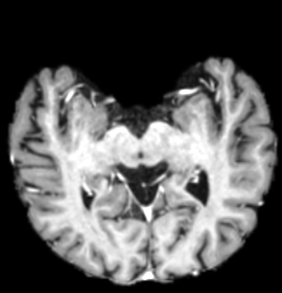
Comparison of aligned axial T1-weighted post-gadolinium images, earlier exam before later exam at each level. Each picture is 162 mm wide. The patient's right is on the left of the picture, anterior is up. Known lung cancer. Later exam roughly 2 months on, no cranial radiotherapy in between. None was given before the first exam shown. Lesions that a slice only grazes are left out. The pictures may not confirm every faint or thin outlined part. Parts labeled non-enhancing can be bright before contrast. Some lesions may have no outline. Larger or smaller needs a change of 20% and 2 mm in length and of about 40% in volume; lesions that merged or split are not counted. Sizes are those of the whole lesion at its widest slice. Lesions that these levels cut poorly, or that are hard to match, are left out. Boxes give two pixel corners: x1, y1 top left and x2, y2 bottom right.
Level 1, earlier: lesion in the right temporal lobe, 3 mm, faint, box x1=56 y1=209 x2=60 y2=213.
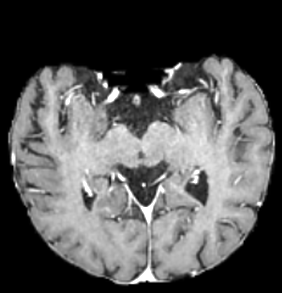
Level 1, later: the lesion in the right temporal lobe measures 2 mm against 3 mm before (volume 0.004 to 0.008 mL), box x1=56 y1=210 x2=58 y2=213.
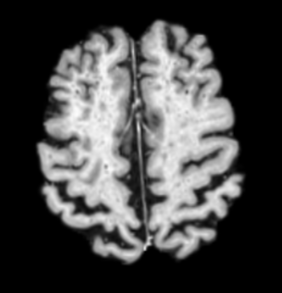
Level 2, earlier: lesion in the left frontal lobe, 5 mm, faint, box x1=150 y1=134 x2=157 y2=139.
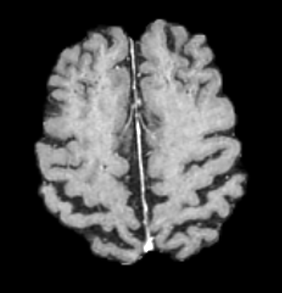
Level 2, later: the lesion in the left frontal lobe measures 4 mm against 5 mm before (volume 0.02 to 0.01 mL), box x1=151 y1=134 x2=156 y2=139.
- Lesions described: two.